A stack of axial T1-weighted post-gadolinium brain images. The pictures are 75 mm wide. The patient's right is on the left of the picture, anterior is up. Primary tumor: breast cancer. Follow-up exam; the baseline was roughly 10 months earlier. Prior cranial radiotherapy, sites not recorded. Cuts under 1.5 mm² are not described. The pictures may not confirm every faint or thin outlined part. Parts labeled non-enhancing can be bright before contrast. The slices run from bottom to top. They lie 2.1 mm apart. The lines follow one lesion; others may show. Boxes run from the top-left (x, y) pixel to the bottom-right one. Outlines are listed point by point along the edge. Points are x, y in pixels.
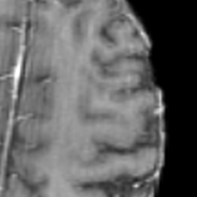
Slice 1: the lesion has no outline here.
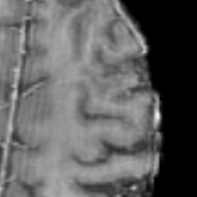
Slice 2: 4 mm, faint, box (128, 77) to (138, 88).
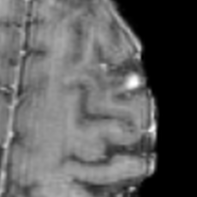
Slice 3: 8 × 6 mm, outline 129,75 141,77 141,84 134,90 124,88 124,80.
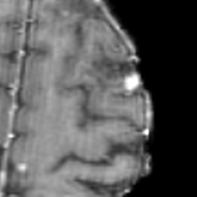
Slice 4: 9 × 7 mm, outline 134,72 141,77 141,84 133,93 126,95 130,92 123,88 123,78 125,75 131,75.
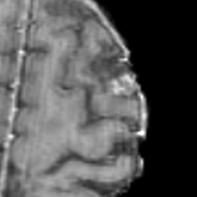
Slice 5: 11 × 7 mm in two parts, parts at outline 113,78 117,79 119,86 124,88 124,92 121,90 119,92 119,95 115,95 112,93 112,88 115,86 112,84 and outline 125,75 137,78 133,88 129,88 128,84 120,77.
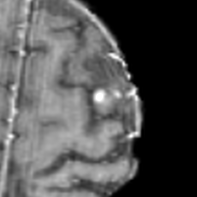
Slice 6: 5 mm, box (112, 89) to (123, 97).
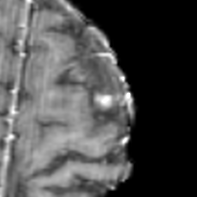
Slice 7: 2 mm, box (115, 96) to (119, 101).
{"lesion": "enhancing metastasis in the left frontal lobe", "size": "11 × 7 mm axial, 11 mm high, 0.26 mL"}